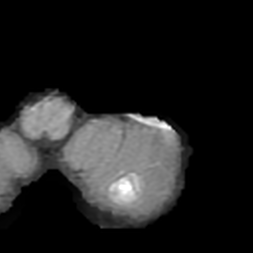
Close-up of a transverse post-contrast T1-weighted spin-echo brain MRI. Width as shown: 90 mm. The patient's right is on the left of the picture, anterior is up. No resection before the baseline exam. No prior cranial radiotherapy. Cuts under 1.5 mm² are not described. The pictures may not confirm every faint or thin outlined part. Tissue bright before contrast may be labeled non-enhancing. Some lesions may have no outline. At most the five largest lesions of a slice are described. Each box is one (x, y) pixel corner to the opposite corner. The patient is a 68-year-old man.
- There is a lesion in the left cerebellar hemisphere, measuring 15 × 12 mm. It has a part labeled non-enhancing. Location in the picture: box (104, 173) to (146, 210).